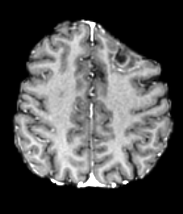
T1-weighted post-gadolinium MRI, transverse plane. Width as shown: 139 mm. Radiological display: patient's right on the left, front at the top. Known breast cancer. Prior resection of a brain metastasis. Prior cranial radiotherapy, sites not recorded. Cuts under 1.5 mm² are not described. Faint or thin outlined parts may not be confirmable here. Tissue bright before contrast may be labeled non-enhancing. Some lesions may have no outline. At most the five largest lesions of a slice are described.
{"cavity": "in the left frontal lobe, 24 × 22 mm", "lesion 1": "enhancement along the surgical cavity in the left frontal lobe, 5 mm"}